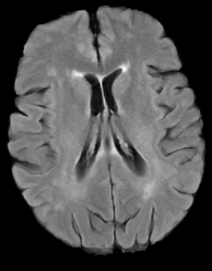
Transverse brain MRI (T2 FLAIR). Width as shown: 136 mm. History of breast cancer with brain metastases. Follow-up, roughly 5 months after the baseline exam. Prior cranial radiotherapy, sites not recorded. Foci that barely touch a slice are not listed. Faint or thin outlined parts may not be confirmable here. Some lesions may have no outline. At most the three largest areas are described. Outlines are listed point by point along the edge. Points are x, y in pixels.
Findings: Bright signal of 13 × 8 mm, edema or treatment change, lies around a 4 mm lesion in the left parietal lobe. Extent of the bright signal: outline 147,183 154,183 155,189 152,193 152,197 147,201 144,201 142,197 143,194 148,192 148,190 144,188 144,185.
Impression: Perilesional edema.